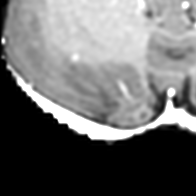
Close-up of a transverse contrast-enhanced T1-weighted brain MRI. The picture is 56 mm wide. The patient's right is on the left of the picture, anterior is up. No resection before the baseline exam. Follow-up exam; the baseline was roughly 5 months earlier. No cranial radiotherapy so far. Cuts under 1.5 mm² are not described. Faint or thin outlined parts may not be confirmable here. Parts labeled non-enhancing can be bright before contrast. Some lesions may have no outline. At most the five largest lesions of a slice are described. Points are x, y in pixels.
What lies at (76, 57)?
There is an enhancing lesion in the right cerebellar hemisphere, measuring 3 mm.
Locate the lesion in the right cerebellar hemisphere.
(76, 57).